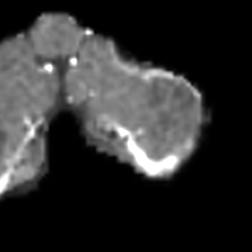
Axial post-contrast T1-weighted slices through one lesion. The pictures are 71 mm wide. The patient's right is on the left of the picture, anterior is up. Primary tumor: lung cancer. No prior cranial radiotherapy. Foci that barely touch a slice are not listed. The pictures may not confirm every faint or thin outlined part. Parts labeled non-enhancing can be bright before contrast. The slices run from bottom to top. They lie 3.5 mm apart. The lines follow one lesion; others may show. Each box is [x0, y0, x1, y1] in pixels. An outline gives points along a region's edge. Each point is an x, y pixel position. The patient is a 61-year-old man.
Slice 1: the lesion has no outline here.
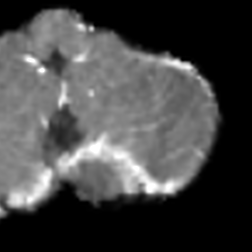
Slice 2: 18 mm long and up to 7 mm thick, outline 95,146 117,148 131,159 136,167 135,191 124,193 114,183 108,166 85,157 85,150.
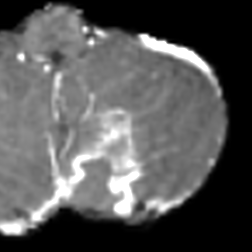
Slice 3: 30 × 18 mm in two parts, parts at outline 112,111 121,112 119,119 121,121 124,114 131,117 131,145 136,149 136,160 141,167 138,181 131,187 136,202 131,207 130,216 114,215 116,200 106,190 106,182 111,178 111,166 104,159 96,159 91,164 76,162 96,144 104,126 101,118 and outline 82,168 84,170 83,176 79,175 79,169.
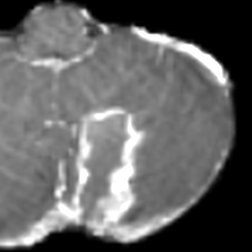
Slice 4: 34 mm long and up to 7 mm thick, outline 105,106 120,106 125,113 135,114 136,126 146,135 136,152 136,175 130,182 136,202 112,226 96,220 94,209 96,202 111,191 111,174 121,166 123,144 128,139 122,117 110,116 89,131 94,142 94,157 87,165 89,182 84,193 76,189 79,152 83,149 79,129 85,116.
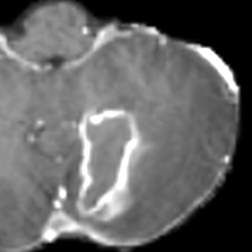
Slice 5: 32 mm long and up to 7 mm thick, outline 107,106 136,115 141,155 131,169 129,207 113,218 85,216 77,192 84,182 79,122, leaving out outline 109,116 123,117 128,122 131,137 123,150 118,180 101,200 88,208 85,203 87,191 94,184 94,176 89,172 89,165 94,161 94,143 89,139 89,125 95,127.
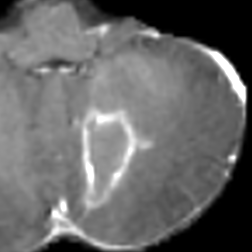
Slice 6: 30 mm long and up to 6 mm thick, outline 94,108 127,111 132,127 143,138 153,139 154,146 136,154 128,176 100,208 87,208 84,152 80,148 84,137 79,131 86,113, leaving out outline 105,129 120,129 128,145 123,150 121,165 99,186 94,161 89,157 89,143 98,131.
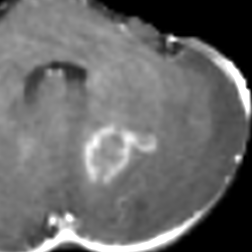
Slice 7: 23 mm long and up to 6 mm thick, outline 105,121 120,121 156,139 155,151 134,151 130,167 110,186 89,183 84,165 86,133, leaving out outline 116,134 123,140 123,155 117,163 97,163 97,149.
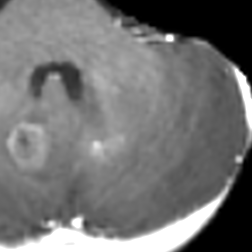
Slice 8: 6 × 3 mm in two parts, parts at box [94, 141, 104, 151] and box [108, 142, 114, 148].
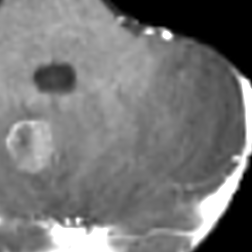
Slice 9: the lesion has no outline here.
The images show enhancing tissue at the cavity margin in the left cerebellar hemisphere. It extends over 34 mm in the axial plane and 23 mm in height; volume 4.3 mL.